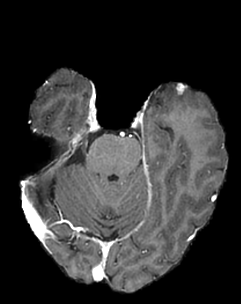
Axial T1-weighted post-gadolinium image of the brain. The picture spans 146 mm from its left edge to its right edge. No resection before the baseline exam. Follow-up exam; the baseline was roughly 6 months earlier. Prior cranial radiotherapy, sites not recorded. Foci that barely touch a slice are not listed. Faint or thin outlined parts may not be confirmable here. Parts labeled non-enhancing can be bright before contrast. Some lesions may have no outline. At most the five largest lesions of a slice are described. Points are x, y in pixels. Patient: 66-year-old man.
Findings: A metastasis in the left temporal lobe measures 8 × 7 mm. In the picture: (181, 87).
Impression: Enhancing metastasis in the left temporal lobe.